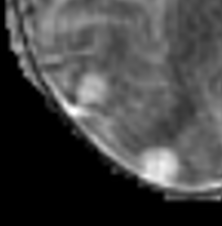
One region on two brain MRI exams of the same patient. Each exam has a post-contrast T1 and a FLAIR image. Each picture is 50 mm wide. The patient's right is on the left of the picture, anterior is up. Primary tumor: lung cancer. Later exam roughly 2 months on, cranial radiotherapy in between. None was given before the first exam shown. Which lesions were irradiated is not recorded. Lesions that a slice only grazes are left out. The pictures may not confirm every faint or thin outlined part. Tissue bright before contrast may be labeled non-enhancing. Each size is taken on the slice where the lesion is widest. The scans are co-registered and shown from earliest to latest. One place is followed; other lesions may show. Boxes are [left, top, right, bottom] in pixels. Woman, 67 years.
First exam: 12 × 11 mm, 0.55 mL, box [137, 147, 181, 187].
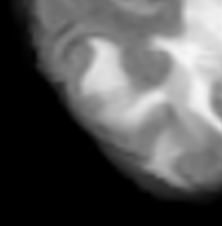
First exam, FLAIR: edema 38 × 36 mm at this level.
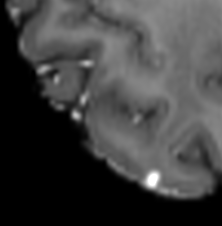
Second exam: 5 × 3 mm, 0.03 mL, box [147, 166, 160, 187].
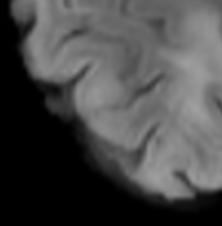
Second exam, FLAIR: edema 6 × 4 mm at this level, 2.1 mL in all.
- The images follow a metastasis in the right parieto-occipital region.
- On the second exam, it decreased from 12 to 5 mm (volume 0.55 to 0.03 mL).